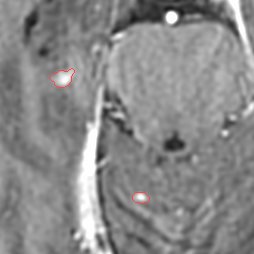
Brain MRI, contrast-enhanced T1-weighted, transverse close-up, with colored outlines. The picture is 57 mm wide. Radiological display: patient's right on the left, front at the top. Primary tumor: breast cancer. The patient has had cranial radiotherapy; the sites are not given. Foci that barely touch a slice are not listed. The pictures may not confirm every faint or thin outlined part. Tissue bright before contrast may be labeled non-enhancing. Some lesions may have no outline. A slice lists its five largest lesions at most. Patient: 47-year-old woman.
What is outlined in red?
An enhancing nodule in the right temporal lobe measures 6 × 4 mm. There is a metastasis in the right medial cerebellum, measuring 4 mm.